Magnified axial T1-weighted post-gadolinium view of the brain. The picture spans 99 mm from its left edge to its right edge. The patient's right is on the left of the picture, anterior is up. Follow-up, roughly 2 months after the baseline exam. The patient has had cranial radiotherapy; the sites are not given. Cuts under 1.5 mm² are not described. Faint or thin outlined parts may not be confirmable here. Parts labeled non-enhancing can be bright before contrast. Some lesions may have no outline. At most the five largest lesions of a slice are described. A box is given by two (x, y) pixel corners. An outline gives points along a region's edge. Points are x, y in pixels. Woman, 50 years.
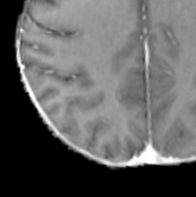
Findings: A plaque-like enhancing deposit, 71 mm long and up to 4 mm thick, lies over the right parieto-occipital region. Position: outline (23, 74) (26, 75) (26, 78) (33, 91) (33, 94) (36, 97) (40, 106) (48, 118) (54, 126) (69, 141) (80, 148) (89, 151) (97, 157) (102, 157) (116, 163) (130, 161) (130, 165) (126, 167) (110, 167) (106, 165) (101, 165) (92, 158) (89, 158) (87, 155) (82, 155) (69, 145) (65, 144) (40, 116) (37, 109) (32, 103) (30, 96) (21, 81). A plaque-like enhancing deposit over the left cerebral hemisphere measures 12 mm long and up to 3 mm thick in the part shown. Position: box (173, 156)-(195, 164).
Impression: Multiple brain metastases.